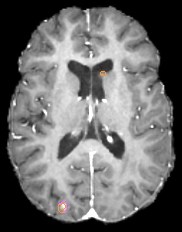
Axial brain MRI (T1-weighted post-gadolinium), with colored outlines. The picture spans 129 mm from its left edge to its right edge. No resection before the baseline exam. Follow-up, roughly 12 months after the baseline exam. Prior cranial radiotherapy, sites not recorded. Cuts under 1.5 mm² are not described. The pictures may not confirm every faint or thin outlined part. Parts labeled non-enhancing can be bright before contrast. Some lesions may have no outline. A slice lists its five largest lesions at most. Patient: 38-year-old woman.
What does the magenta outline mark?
In the right parieto-occipital region there is a metastatic lesion, 8 × 6 mm. It has a part labeled non-enhancing. A lesion in the left cerebral hemisphere measures 3 mm. It has a part labeled non-enhancing.
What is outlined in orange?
The part labeled non-enhancing, 6 × 4 mm.